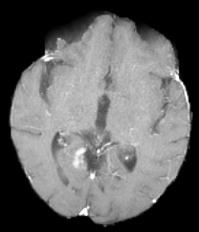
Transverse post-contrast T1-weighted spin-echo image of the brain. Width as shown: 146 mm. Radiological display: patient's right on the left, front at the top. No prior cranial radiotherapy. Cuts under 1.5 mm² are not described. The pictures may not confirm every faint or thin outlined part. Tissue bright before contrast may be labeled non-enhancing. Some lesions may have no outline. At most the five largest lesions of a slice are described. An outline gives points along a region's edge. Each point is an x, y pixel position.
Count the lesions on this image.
One: 18 × 11 mm in the right cerebral hemisphere.
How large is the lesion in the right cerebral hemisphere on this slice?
About 18 × 11 mm.